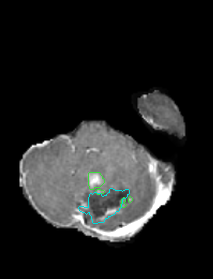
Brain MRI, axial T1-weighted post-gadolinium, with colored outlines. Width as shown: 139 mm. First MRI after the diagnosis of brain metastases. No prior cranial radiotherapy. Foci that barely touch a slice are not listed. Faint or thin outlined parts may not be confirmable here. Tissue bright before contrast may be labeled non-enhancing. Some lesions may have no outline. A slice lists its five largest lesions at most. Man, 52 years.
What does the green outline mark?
In the left medial cerebellum there is enhancing tissue at the cavity margin, 16 × 11 mm in two parts. Enhancement along the surgical cavity, 9 × 5 mm in two parts, lies in the left cerebellar hemisphere. It barely stands out from the surrounding brain here.
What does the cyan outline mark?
Postoperative cavity in the left cerebellar hemisphere, 35 × 20 mm.